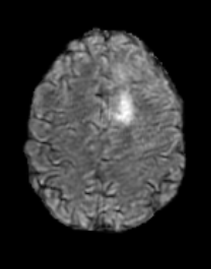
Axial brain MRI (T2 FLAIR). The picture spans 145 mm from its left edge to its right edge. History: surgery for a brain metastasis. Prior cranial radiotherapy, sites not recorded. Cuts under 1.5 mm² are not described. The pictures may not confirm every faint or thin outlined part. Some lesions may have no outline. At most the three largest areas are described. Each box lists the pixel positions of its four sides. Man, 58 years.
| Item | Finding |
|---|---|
| Edema 1 | 44 × 20 mm in the paramedian frontal region; box left=109, top=64, right=136, bottom=126 |